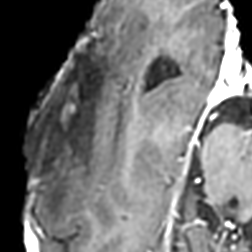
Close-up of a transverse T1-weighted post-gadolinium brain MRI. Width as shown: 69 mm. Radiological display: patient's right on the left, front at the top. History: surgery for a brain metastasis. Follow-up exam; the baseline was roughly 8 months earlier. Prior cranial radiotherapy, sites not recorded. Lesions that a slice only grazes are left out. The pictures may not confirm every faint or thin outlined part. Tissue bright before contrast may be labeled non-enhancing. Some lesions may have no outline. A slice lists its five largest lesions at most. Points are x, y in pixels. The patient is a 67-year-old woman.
{"cavity": "in the right temporal lobe, 36 × 10 mm; (78, 149)", "lesion 1": "enhancement along the surgical cavity in the right temporal lobe, 2 mm; (71, 109)"}